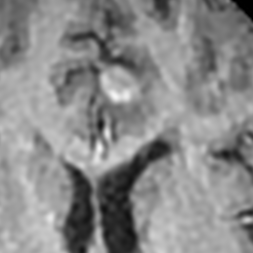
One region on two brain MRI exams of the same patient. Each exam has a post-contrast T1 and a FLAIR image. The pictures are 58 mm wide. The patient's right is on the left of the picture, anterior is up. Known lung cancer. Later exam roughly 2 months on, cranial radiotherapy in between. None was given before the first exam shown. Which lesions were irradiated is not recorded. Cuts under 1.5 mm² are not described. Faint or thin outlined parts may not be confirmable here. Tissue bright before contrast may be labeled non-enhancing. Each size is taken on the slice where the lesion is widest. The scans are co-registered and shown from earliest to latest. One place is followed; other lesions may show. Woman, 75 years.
First exam: 10 × 9 mm, 0.32 mL.
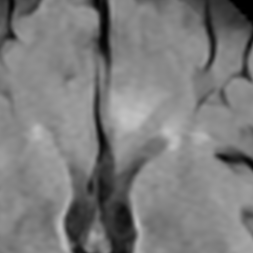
First exam, FLAIR: edema 9 × 7 mm at this level, 0.67 mL in all.
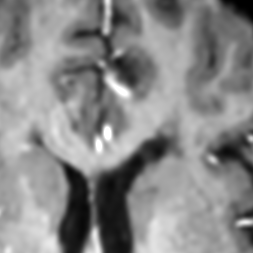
Second exam: 8 × 4 mm, 0.08 mL.
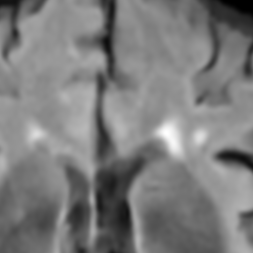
Second exam, FLAIR image.
A metastasis in the left frontal lobe is followed. On the second exam, it is smaller: 8 mm, previously 10 mm. Over the same time the edema decreased from 0.67 to 0 mL.